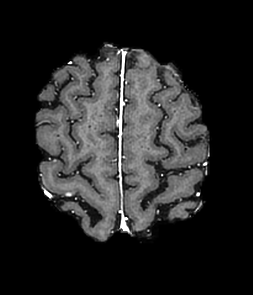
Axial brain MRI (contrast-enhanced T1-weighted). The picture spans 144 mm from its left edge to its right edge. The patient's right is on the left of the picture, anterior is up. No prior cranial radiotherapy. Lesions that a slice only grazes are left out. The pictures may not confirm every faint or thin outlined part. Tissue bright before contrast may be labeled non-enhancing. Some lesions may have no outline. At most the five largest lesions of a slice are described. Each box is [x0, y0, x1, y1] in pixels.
A metastasis in the right frontoparietal region measures 4 mm. Location in the picture: box [65, 192, 73, 197].